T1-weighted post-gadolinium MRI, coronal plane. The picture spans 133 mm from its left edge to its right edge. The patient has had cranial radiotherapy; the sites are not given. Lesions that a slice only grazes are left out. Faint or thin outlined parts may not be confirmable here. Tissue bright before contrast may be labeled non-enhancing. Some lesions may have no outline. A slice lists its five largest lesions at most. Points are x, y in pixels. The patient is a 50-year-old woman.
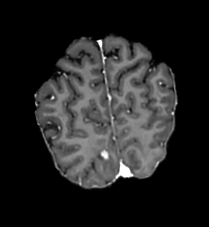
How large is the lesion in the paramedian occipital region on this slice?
About 7 × 6 mm.
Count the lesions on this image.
One: 7 × 6 mm in the paramedian occipital region.